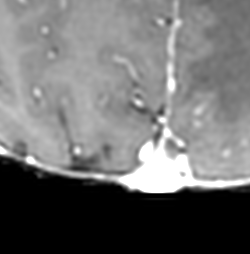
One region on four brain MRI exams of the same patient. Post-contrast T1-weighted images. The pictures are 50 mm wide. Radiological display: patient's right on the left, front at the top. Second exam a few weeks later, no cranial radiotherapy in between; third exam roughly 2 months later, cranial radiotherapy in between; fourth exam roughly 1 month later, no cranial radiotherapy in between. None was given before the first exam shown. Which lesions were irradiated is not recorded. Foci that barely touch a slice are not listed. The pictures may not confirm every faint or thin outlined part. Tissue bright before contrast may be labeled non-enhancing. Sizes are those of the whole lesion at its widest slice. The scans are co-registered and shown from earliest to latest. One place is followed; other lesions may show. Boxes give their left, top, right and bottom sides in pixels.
First exam: no lesion outlined at this place.
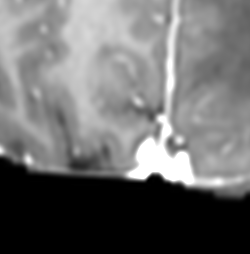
Second exam: no lesion outlined at this place.
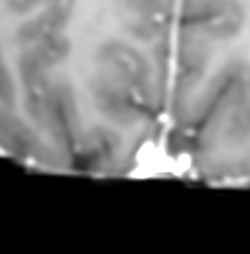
Third exam: 2 mm, 0.007 mL, faint, box left=136, top=122, right=146, bottom=131.
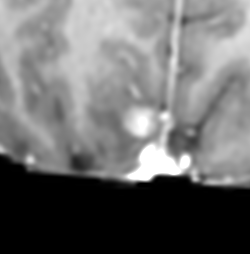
Fourth exam: 8 × 8 mm, 0.25 mL, box left=122, top=104, right=161, bottom=140.
{"lesion": "lesion in the right parieto-occipital region", "second exam": "has no outline yet", "third exam": "is new, measuring 2 mm", "fourth exam": "has grown from 2 to 8 mm"}